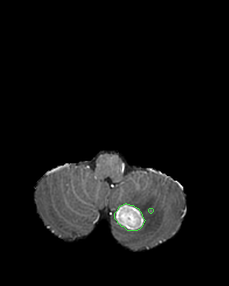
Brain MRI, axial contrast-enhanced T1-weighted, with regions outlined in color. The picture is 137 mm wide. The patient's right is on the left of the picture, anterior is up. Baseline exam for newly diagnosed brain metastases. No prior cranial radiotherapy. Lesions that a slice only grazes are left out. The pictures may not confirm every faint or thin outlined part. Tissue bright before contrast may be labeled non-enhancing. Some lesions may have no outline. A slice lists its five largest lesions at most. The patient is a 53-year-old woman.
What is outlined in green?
There is a metastasis in the left cerebellar hemisphere, measuring 18 × 15 mm. There is a lesion in the left cerebellar hemisphere, measuring 3 mm. It barely stands out from the surrounding brain here.